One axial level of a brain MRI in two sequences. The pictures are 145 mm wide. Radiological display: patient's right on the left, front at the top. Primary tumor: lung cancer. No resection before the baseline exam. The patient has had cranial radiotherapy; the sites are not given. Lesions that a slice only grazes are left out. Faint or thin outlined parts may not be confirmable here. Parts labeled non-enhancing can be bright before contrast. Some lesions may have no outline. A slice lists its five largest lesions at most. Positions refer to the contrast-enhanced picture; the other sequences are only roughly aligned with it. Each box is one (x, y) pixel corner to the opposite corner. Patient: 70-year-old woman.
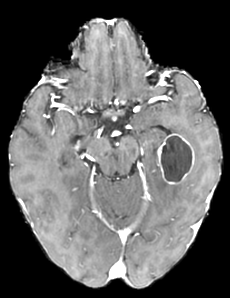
Contrast-enhanced T1-weighted image.
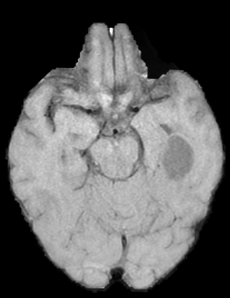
Unenhanced T1-weighted image.
{"lesion 1": "largely non-enhancing metastasis in the left temporo-insular region, 34 × 25 mm, rim-enhancing; box (157, 132) to (195, 186)"}